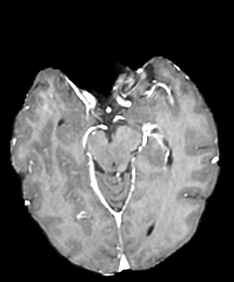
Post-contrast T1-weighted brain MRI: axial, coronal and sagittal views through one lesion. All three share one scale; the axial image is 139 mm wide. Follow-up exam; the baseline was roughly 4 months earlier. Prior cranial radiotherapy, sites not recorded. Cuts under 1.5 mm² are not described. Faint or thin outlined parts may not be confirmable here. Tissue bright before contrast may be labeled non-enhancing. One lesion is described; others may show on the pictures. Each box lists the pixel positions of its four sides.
Axial: 10 × 5 mm, box left=75, top=211, right=91, bottom=220.
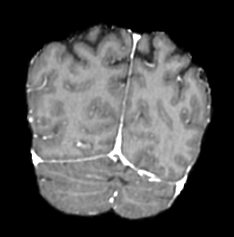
Coronal: 9 × 5 mm, faint, box left=76, top=138, right=91, bottom=147.
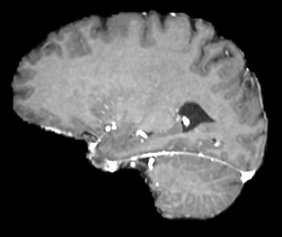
Sagittal: 6 × 4 mm, box left=214, top=138, right=222, bottom=146.
There is an enhancing lesion in the right temporo-occipital region. It measures 10 × 5 mm in the axial plane and 7 mm in total height, with a volume of 0.09 mL.